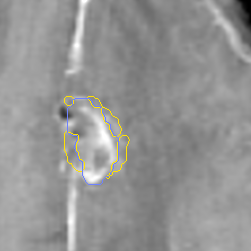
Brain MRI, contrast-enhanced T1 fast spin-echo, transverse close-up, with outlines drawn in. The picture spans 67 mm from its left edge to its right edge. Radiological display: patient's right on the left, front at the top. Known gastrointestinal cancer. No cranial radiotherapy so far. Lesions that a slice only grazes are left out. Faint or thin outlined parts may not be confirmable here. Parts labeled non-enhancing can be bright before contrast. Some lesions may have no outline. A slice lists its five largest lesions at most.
Yellow: tumor; blue: surgical cavity.
- Postoperative cavity in the left cerebral hemisphere, 24 × 12 mm.
- Enhancing tissue at the cavity margin near the midline measures 22 × 17 mm in four parts. It is faint on this slice.
- Enhancement along the surgical cavity, 2 mm, lies in the paramedian frontal region. It barely stands out from the surrounding brain here.